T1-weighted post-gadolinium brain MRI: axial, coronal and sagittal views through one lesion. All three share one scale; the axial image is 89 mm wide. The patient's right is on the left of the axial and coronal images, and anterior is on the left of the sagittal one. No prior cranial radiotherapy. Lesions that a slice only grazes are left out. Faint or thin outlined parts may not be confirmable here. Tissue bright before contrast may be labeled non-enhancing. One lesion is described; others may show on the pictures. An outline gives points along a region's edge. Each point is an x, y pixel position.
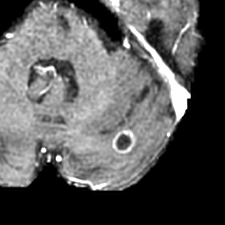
Axial: 11 × 10 mm, outline (120, 129) (133, 131) (138, 140) (127, 155) (117, 155) (111, 148) (111, 138).
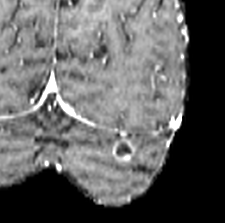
Coronal: 11 × 10 mm, outline (121, 139) (128, 139) (136, 144) (137, 152) (130, 162) (117, 162) (111, 156) (113, 143).
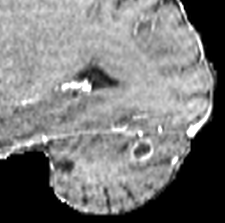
Sagittal: 12 × 10 mm, outline (140, 139) (151, 139) (155, 143) (155, 154) (148, 162) (131, 162) (129, 146).
- There is a metastasis in the left cerebellar hemisphere.
- It measures 11 × 10 mm in the axial plane and 10 mm in total height, with a volume of 0.49 mL.
- About 19% of the lesion does not enhance.